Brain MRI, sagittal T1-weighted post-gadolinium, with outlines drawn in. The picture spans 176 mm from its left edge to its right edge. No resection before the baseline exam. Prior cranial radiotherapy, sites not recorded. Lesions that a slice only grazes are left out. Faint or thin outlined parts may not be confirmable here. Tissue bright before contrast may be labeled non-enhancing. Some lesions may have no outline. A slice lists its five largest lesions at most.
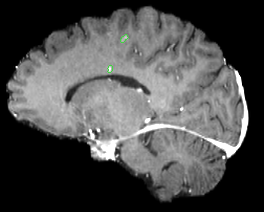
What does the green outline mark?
There is an enhancing nodule in the right frontal lobe, measuring 5 mm. An enhancing nodule, 6 × 3 mm, lies in the right frontal lobe.